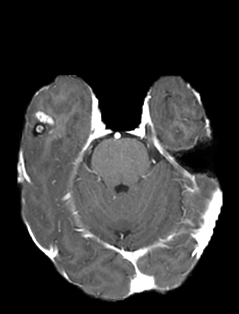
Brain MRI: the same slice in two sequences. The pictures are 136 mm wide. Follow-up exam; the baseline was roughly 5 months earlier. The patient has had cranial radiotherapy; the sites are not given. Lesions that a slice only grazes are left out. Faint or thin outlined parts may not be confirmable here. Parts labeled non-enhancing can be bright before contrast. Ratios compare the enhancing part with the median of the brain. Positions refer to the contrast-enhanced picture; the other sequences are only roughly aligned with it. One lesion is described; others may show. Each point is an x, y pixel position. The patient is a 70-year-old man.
Post-contrast T1-weighted image.
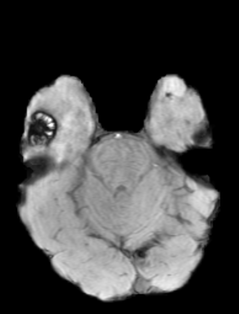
Susceptibility-weighted image.
{"lesion": "metastasis in the right temporal lobe, 21 × 14 mm, with a part labeled non-enhancing; (44, 138)"}